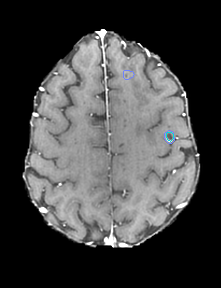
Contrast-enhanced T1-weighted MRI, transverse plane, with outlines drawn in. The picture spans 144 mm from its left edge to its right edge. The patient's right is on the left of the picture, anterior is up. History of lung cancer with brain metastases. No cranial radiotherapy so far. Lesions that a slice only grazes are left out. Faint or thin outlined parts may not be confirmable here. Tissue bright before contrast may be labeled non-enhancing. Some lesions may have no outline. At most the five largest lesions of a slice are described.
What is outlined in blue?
In the left frontal lobe there is a poorly enhancing lesion, 7 × 6 mm. A lesion in the left frontal lobe measures 8 × 6 mm.
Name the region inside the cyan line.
The non-enhancing core, 6 × 4 mm.